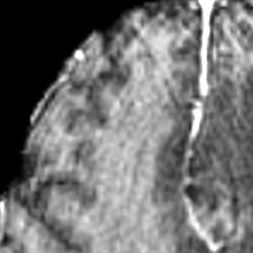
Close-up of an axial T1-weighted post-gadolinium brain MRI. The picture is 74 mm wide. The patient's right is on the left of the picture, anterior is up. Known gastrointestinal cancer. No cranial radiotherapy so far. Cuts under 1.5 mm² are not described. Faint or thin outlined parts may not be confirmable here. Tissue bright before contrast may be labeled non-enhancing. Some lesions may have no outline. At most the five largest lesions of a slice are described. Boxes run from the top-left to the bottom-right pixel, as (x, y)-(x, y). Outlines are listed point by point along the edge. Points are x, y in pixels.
Findings: A resection cavity of 24 × 14 mm lies in the left cerebral hemisphere. Position: outline (197, 175) (222, 182) (238, 204) (238, 233) (223, 252) (208, 252) (201, 241) (199, 216) (207, 208) (196, 208) (189, 198) (189, 186) (197, 183). Near the midline there is enhancement along the surgical cavity, 21 × 17 mm in four parts. Position: largest parts at outline (185, 199) (191, 199) (192, 204) (198, 208) (208, 207) (199, 219) (201, 238) (192, 232) (189, 218) (184, 214) and outline (211, 175) (219, 177) (221, 179) (220, 182) (214, 182) (213, 179) (210, 177) and outline (240, 209) (245, 209) (247, 212) (245, 234) (239, 242) (233, 242) (233, 236) (237, 233) (237, 218). Enhancing tissue at the cavity margin, 4 mm, lies in the paramedian frontal region. Position: box (184, 177)-(198, 185).
Impression: Enhancing tissue at the cavity margin near the midline.